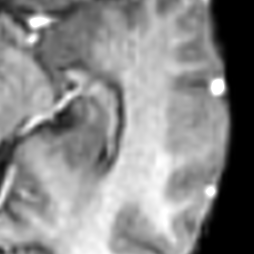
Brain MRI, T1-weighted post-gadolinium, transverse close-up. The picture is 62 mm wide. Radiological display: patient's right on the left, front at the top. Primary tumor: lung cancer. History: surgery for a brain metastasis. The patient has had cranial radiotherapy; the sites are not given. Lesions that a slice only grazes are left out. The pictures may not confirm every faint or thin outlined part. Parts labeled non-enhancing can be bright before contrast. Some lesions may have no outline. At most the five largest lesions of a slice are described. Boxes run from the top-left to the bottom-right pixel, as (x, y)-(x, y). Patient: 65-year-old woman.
- In the left temporal lobe there is a lesion, 3 mm. Its enhancement is faint at this level. In the picture: box (156, 156)-(167, 167).